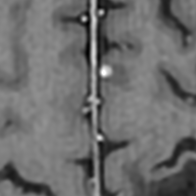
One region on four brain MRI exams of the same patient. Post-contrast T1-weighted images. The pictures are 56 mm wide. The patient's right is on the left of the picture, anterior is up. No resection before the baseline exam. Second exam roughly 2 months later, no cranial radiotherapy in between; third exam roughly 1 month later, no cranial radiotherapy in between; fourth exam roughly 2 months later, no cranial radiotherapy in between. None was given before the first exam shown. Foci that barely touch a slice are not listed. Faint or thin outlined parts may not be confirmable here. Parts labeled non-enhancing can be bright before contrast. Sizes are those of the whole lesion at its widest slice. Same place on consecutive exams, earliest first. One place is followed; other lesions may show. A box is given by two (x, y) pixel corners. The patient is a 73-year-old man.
First exam: 4 mm, 0.02 mL, box (99, 65)-(112, 78).
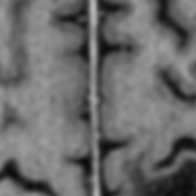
Second exam: no lesion outlined at this place.
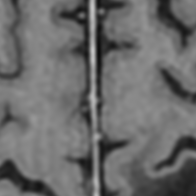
Third exam: no lesion outlined at this place.
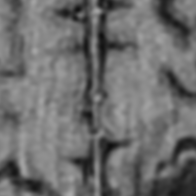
Fourth exam: no lesion outlined at this place.
- A metastasis in the paramedian frontal region is followed.
- On the second exam, it has no outline now; it measured 4 mm.
- On the third exam, it still has no outline.
- On the fourth exam, it still has no outline.